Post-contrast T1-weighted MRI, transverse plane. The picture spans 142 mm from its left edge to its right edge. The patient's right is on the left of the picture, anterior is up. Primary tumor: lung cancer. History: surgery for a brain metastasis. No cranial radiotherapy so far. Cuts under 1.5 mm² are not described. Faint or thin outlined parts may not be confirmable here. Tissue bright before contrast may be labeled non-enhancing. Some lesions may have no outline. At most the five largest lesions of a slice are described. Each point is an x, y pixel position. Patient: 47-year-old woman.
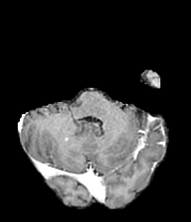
There is a metastasis in the right cerebellar hemisphere, measuring 3 mm. Location in the picture: (66, 139).